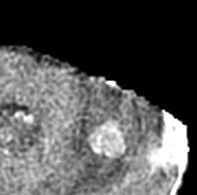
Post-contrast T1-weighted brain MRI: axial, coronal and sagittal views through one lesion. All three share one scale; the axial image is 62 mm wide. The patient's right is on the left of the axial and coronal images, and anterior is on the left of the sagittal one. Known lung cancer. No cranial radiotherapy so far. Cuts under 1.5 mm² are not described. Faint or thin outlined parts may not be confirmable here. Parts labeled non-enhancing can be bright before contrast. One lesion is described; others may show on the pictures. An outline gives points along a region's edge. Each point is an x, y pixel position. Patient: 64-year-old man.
Axial: 13 × 12 mm, outline (107, 119) (121, 124) (127, 141) (125, 153) (118, 158) (106, 158) (103, 154) (95, 154) (88, 143) (94, 129).
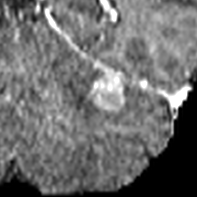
Coronal: 15 × 12 mm, outline (106, 68) (120, 72) (125, 81) (125, 103) (120, 112) (100, 110) (89, 96) (93, 80).
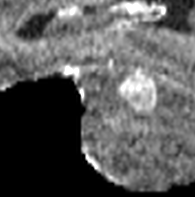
Sagittal: 15 × 12 mm, outline (138, 68) (150, 74) (158, 88) (158, 103) (151, 112) (133, 110) (118, 94) (123, 75).
The images show a metastasis in the left cerebellar hemisphere. Overall size: 13 × 12 mm axially, 14 mm craniocaudally; volume 0.92 mL.